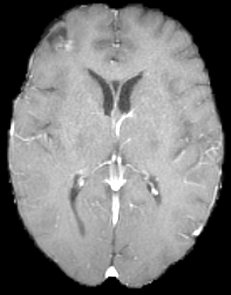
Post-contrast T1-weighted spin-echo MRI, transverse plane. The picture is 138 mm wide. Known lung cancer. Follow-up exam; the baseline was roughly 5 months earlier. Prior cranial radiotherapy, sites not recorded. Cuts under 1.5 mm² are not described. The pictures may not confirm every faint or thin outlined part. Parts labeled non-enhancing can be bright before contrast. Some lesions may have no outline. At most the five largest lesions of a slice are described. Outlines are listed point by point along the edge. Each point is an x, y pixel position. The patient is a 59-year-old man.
- A resection cavity of 18 × 14 mm lies in the right frontal lobe. Position: outline 61,23 66,24 65,28 68,31 69,43 58,53 46,47 46,37 50,31 58,30 61,27.
- In the right frontal lobe there is enhancement along the surgical cavity, 9 × 4 mm. It barely stands out from the surrounding brain here. Location in the picture: outline 69,44 72,48 67,53 65,53 64,54 58,54 60,51 60,50 63,49 64,47.